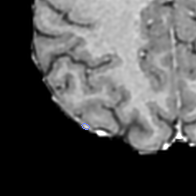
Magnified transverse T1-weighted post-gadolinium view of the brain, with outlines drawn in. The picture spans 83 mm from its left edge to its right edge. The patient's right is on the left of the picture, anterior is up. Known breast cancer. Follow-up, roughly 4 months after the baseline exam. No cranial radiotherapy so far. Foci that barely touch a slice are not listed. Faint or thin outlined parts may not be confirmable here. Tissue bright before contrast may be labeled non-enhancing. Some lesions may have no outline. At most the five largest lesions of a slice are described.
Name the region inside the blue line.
There is a thin, surface-based enhancing metastasis over the right parietal region, measuring 3 mm.